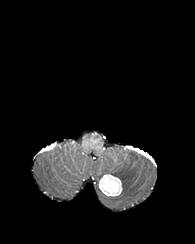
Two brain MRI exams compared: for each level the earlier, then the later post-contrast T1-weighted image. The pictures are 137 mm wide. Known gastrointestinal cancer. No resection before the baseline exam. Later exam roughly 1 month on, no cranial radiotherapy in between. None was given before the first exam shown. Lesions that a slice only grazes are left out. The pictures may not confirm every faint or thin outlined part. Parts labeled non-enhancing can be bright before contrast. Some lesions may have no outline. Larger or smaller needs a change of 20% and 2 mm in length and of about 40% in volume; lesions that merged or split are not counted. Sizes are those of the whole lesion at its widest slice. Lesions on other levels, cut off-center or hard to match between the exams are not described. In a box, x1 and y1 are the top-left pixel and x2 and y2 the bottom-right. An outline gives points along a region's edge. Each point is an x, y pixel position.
Level 1, earlier: lesion in the left cerebellar hemisphere, 19 mm.
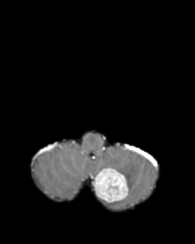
Level 1, later: the lesion in the left cerebellar hemisphere has a volume of 8.0 mL, previously 2.3 mL.
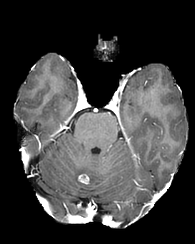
Level 2, earlier: lesion in the right cerebellar hemisphere, 10 mm, outline 82,173 87,173 91,179 88,185 81,184 77,180 78,176.
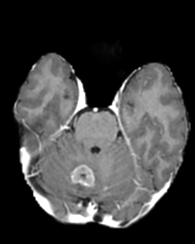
Level 2, later: the lesion in the right cerebellar hemisphere is larger: 19 mm, previously 10 mm, outline 81,164 90,166 96,175 96,185 88,189 72,182 73,171; the lesion in the left medial cerebellum is new, measuring 5 mm, box x1=104 y1=186 x2=108 y2=190.
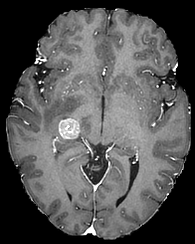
Level 3, earlier: lesion in the right cerebral hemisphere, 17 mm.
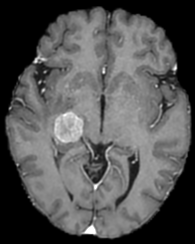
Level 3, later: the lesion in the right cerebral hemisphere increased from 17 to 25 mm (volume 1.9 to 4.8 mL).
Findings: Among the lesions described: two larger and one new.